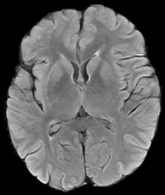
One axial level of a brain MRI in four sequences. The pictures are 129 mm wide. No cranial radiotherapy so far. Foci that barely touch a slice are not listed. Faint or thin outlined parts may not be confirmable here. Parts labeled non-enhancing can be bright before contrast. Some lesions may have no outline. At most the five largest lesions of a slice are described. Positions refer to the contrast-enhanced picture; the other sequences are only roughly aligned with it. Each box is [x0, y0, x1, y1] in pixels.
T2 FLAIR image.
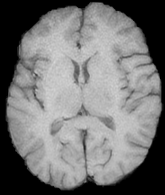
Unenhanced T1-weighted image.
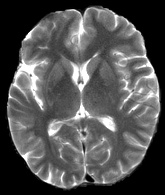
T2-weighted image.
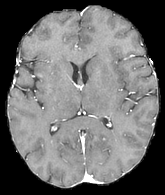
Post-contrast T1-weighted image.
Findings: In the right fronto-insular region there is a lesion, 5 × 4 mm. It barely stands out from the surrounding brain here. There is no edema around it at this level. Location in the picture: box [37, 73, 43, 78].
Impression: Poorly enhancing lesion in the right fronto-insular region.